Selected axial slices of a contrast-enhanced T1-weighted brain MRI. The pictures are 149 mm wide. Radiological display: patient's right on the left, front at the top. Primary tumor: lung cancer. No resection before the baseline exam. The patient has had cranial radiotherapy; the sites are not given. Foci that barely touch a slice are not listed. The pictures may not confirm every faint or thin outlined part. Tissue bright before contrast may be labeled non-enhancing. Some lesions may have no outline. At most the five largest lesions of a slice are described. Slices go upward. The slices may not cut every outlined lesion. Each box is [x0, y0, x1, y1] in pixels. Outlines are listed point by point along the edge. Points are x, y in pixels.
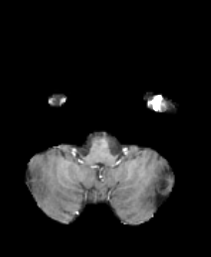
Slice 1: No lesion marked on this slice.
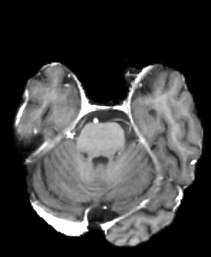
Slice 2: No metastasis recorded here.
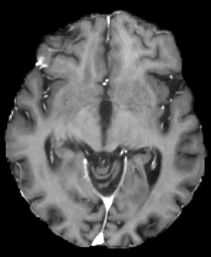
Slice 3: No lesion marked on this slice.
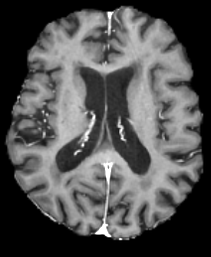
Slice 4: No metastasis is outlined at this level.
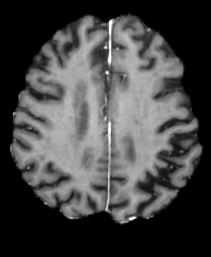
Slice 5: No metastasis recorded here.
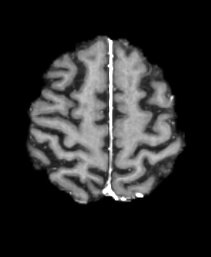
Slice 6: No metastasis recorded here.
Findings: No enhancing metastasis is recorded on this study.